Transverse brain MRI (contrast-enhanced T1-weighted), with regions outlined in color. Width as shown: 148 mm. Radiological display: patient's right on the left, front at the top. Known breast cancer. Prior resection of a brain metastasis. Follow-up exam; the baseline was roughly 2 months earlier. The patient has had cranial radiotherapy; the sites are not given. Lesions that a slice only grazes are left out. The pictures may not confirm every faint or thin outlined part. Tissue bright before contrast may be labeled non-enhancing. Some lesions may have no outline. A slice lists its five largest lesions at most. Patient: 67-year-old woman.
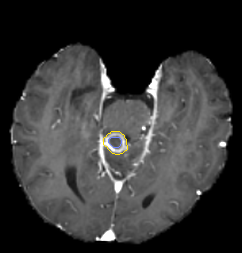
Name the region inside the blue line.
The non-enhancing core, 8 × 6 mm.
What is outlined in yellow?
In the right posterior fossa there is an enhancing lesion, 16 × 14 mm. It has a non-enhancing center.